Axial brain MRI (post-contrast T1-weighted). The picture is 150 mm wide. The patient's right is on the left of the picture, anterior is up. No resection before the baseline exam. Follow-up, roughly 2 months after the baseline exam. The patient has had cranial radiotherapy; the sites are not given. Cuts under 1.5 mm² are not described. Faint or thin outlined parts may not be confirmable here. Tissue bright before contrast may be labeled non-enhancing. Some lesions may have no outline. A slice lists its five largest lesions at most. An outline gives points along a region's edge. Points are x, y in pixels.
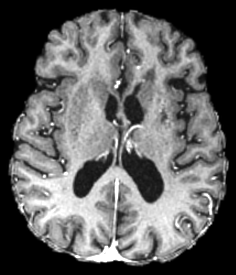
- There is a metastasis in the left deep gray matter, measuring 24 × 10 mm in two parts. It has a part labeled non-enhancing. Location in the picture: parts at outline 160,104 164,107 167,106 170,110 170,117 168,119 170,123 168,124 169,129 167,132 167,133 170,136 168,139 164,137 164,134 161,129 161,127 164,131 165,130 163,125 161,123 156,123 158,120 155,119 157,113 156,109 and outline 164,101 166,101 166,103 164,103.